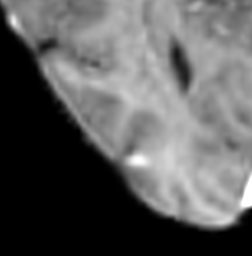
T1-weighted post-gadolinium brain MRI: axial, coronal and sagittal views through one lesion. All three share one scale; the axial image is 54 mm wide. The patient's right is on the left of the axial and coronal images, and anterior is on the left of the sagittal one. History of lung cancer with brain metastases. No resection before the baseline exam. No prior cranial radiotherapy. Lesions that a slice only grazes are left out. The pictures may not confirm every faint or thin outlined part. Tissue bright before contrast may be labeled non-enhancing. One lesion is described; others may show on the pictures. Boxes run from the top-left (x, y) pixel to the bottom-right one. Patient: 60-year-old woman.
Axial: 5 × 4 mm, box (123, 149) to (146, 166).
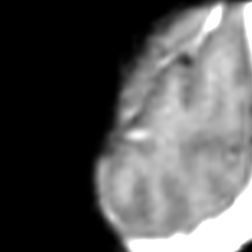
Coronal: 6 × 3 mm, box (124, 129) to (151, 143).
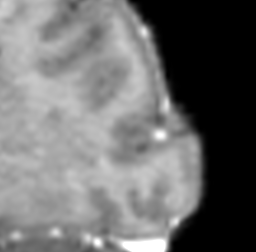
Sagittal: 4 mm, box (149, 129) to (166, 143).
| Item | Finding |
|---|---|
| Lesion | metastasis in the right occipital lobe |
| Size | 5 × 4 mm axial, 3 mm high, 0.02 mL |